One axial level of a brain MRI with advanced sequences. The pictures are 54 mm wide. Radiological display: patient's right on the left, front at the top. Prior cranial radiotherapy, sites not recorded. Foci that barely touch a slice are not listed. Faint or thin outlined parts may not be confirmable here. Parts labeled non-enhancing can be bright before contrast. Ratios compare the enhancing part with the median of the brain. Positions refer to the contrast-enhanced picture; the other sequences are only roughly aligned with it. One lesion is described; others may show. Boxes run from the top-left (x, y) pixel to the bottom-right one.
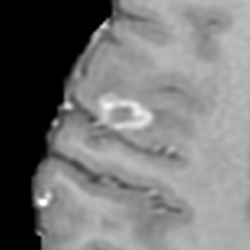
Contrast-enhanced T1-weighted image.
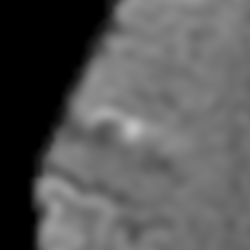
Diffusion-weighted image.
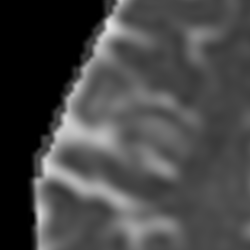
ADC map.
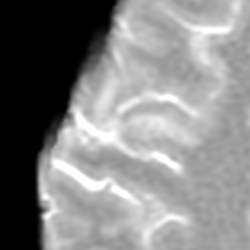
Susceptibility-weighted image.
Findings: In the right frontal lobe there is a metastatic lesion, 13 × 8 mm. A non-enhancing core lies within it. Position: box (96, 93) to (155, 132). The ADC of the enhancing part is about 1.2 times that of brain. There is no marked susceptibility signal loss in it.